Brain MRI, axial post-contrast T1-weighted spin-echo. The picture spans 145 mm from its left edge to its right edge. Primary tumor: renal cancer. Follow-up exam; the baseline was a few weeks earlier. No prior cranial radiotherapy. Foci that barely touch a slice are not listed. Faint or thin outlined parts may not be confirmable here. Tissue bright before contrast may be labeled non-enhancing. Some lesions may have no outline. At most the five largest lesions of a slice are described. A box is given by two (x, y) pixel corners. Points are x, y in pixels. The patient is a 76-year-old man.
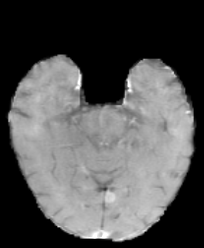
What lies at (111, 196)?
An enhancing nodule near the tentorium on the left measures 10 × 8 mm. It has a part labeled non-enhancing.
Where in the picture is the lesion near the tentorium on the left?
Box (105, 191)-(116, 204).